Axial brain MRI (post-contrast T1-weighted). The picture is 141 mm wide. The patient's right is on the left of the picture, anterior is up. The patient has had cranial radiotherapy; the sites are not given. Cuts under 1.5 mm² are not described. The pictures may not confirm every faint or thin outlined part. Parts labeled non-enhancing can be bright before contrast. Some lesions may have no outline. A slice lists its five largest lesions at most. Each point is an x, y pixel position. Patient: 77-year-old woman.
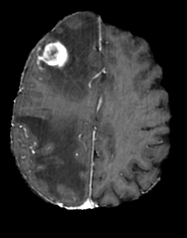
{"lesion 1": "enhancing lesion in the right frontal lobe, 22 × 21 mm, non-enhancing center; (55, 54)"}